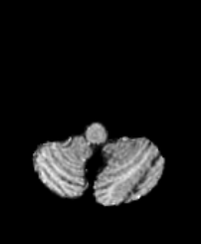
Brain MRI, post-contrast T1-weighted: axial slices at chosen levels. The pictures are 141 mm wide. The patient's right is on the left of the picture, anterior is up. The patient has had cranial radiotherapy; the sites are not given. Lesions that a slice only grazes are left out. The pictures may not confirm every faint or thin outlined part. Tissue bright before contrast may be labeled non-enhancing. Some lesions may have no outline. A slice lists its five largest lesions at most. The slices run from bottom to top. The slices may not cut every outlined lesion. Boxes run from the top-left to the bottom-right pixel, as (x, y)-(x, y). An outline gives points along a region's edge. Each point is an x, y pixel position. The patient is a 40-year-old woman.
Slice 1: Metastasis in the right cerebellar hemisphere, 4 mm.
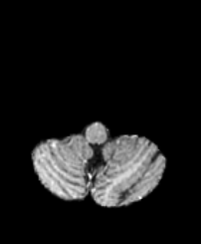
Slice 2: Enhancing metastasis in the right cerebellar hemisphere, 4 mm; faint lesion in the left cerebellar hemisphere, 4 mm, box (145, 172)-(149, 176).
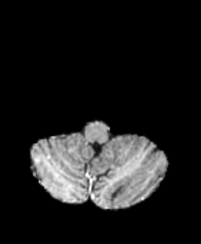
Slice 3: Enhancing metastasis in the right cerebellar hemisphere, 4 mm.
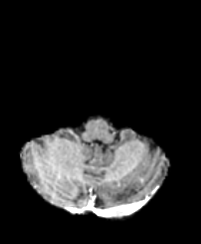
Slice 4: Faint lesion in the right cerebellar hemisphere, 4 mm, box (57, 175)-(62, 179); lesion in the left cerebellar hemisphere, 4 mm; enhancing metastasis in the left cerebellar hemisphere, 4 mm.
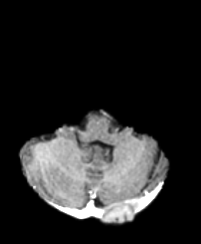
Slice 5: Poorly enhancing lesion in the left cerebellar hemisphere, 3 mm, box (116, 190)-(120, 193).
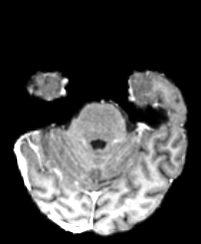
Slice 6: Enhancing metastasis near the tentorium on the right, 10 × 4 mm; enhancing metastasis near the tentorium on the right, 4 mm; enhancing lesion in the posterior fossa, near the midline, 6 × 3 mm; enhancing metastasis in the left posterior fossa, 6 × 4 mm.
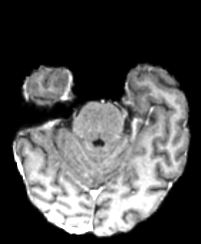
Slice 7: Lesion in the right cerebellar hemisphere, 15 × 3 mm, outline (76, 142) (80, 144) (82, 147) (82, 149) (85, 151) (85, 153) (89, 157) (89, 160) (85, 160) (85, 158) (83, 156) (82, 152) (79, 148) (79, 146) (76, 144); enhancing lesion in the posterior fossa, near the midline, 6 × 3 mm; lesion in the left cerebellar hemisphere, 11 × 3 mm in two parts, parts at box (104, 160)-(107, 163) and box (111, 152)-(116, 157); faint lesion in the left posterior fossa, 6 × 4 mm, box (112, 134)-(121, 140); enhancing metastasis on the left, 6 × 3 mm (six outlined lesions in all).
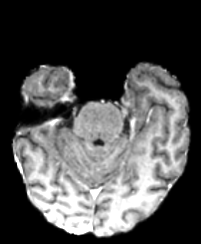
Slice 8: Faint lesion in the right cerebellar hemisphere, 14 × 6 mm in three parts, parts at outline (73, 144) (76, 144) (76, 146) (79, 150) (80, 157) (77, 156) (77, 154) (73, 148) and outline (79, 145) (82, 147) (82, 149) (84, 153) (82, 153) (80, 150) and box (80, 159)-(82, 163); enhancing metastasis on the right, 5 × 3 mm; enhancing metastasis in the posterior fossa, near the midline, 16 × 5 mm in two parts; lesion in the left cerebellar hemisphere, 16 × 4 mm, outline (115, 149) (118, 149) (119, 152) (116, 154) (113, 159) (111, 160) (109, 163) (105, 163) (104, 165) (102, 165) (103, 161) (105, 160); enhancing lesion on the left, 7 × 4 mm (six outlined lesions in all).
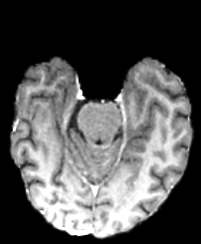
Slice 9: Poorly enhancing lesion in the right medial cerebellum, 2 mm, box (82, 165)-(85, 167); enhancing nodule in the cerebellum near the midline, 4 mm; enhancing metastasis in the cerebellum near the midline, 6 × 5 mm; enhancing metastasis in the posterior fossa, near the midline, 12 × 5 mm; enhancing lesion in the left cerebellar hemisphere, 8 × 3 mm (six outlined lesions in all).
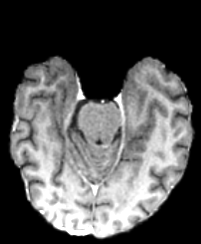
Slice 10: Poorly enhancing lesion in the cerebellum near the midline, 2 mm, box (85, 172)-(87, 175); faint lesion in the cerebellum near the midline, 8 × 4 mm, box (90, 167)-(97, 177); metastatic lesion in the left cerebellar hemisphere, 5 mm; enhancing lesion in the posterior fossa, near the midline, 4 mm.
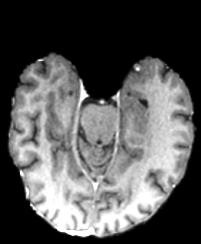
Slice 11: Enhancing metastasis in the right medial cerebellum, 4 mm; poorly enhancing lesion in the cerebellum near the midline, 6 × 3 mm in two parts, parts at box (92, 167)-(95, 170) and box (92, 173)-(95, 176).
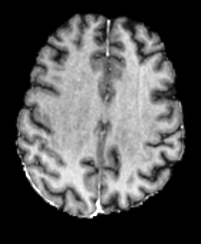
Slice 12: Plaque-like enhancing deposit over the right parietal region, 42 mm long and up to 3 mm thick.
Findings: Outlined metastases on these slices: 22. The largest by volume lies over the right parietal region and measures 42 × 7 mm.
Impression: Multiple brain metastases.